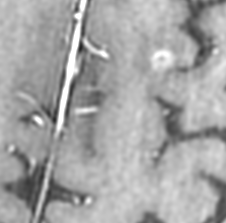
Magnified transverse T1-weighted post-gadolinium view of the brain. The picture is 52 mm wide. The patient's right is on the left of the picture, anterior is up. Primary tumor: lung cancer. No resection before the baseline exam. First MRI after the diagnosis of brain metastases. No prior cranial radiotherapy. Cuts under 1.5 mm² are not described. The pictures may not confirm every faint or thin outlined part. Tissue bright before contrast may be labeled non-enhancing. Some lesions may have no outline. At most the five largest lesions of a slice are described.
- There is an enhancing metastasis in the left frontal lobe, measuring 7 × 6 mm. A non-enhancing core lies within it.